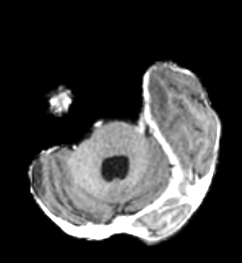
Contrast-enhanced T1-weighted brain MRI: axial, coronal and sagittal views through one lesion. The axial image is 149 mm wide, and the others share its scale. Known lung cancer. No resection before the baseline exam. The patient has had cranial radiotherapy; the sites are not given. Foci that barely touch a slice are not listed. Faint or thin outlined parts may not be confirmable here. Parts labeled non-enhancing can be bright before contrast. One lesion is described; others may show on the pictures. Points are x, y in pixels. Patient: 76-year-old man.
Axial: 7 × 7 mm, (140, 129).
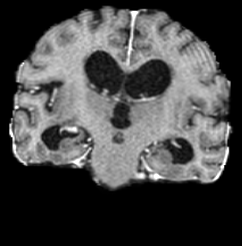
Coronal: 6 × 4 mm, (140, 176).
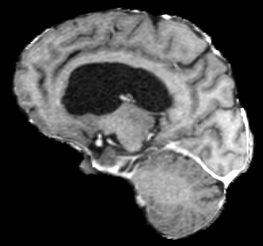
Sagittal: 7 × 4 mm, (130, 175).
{"lesion": "enhancing lesion in the left posterior fossa", "size": "7 × 7 mm axial, 4 mm high, 0.07 mL"}